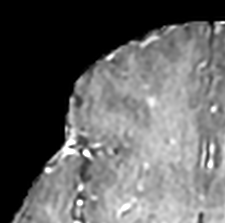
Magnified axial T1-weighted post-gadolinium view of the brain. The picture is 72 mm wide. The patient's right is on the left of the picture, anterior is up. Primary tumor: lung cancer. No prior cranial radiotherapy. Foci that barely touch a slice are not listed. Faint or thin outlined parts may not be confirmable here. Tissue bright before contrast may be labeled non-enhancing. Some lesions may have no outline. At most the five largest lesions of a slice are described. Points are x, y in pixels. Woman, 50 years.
Findings: There is a lesion in the right frontal lobe, measuring 3 mm. It is faint on this slice. Location in the picture: (145, 87). A metastasis, 5 mm, lies in the right frontal lobe. In the picture: (150, 99).
Impression: Multiple brain metastases.